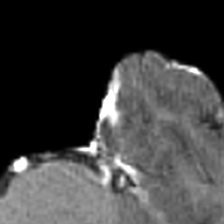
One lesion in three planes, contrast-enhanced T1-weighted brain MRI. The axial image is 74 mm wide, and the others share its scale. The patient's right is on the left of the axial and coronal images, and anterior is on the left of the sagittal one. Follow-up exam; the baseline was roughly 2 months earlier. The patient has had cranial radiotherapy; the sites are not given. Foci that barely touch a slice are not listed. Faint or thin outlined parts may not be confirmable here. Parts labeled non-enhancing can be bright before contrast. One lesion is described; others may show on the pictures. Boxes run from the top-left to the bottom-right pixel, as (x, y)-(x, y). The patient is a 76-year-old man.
Axial: 7 × 4 mm, box (99, 165)-(112, 185).
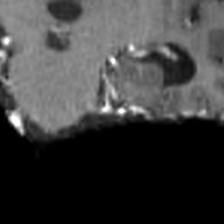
Coronal: 5 mm, box (99, 106)-(112, 114).
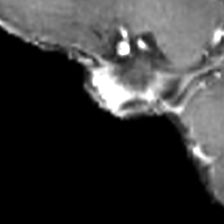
Sagittal: 7 × 3 mm, box (165, 106)-(185, 114).
- The images show a metastasis in the left posterior fossa.
- Overall size: 7 × 4 mm axially, 3 mm craniocaudally; volume 0.03 mL.